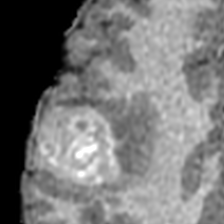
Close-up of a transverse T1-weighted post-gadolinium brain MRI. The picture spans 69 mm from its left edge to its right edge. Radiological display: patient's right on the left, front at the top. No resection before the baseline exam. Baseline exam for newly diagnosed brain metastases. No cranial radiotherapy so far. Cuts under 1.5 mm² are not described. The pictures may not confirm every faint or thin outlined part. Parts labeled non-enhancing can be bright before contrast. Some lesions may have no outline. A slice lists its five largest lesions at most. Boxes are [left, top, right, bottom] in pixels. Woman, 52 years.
An enhancing metastasis, 30 × 25 mm, lies in the right frontoparietal region. A small part of it does not enhance. In the picture: box [36, 104, 120, 187].